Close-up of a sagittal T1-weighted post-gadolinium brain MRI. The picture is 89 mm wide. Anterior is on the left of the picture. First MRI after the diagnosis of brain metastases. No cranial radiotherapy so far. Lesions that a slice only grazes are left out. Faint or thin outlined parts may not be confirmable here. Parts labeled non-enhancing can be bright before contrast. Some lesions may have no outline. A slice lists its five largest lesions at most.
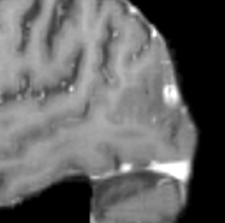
{"lesion 1": "metastasis in the right parieto-occipital region, 12 × 9 mm"}